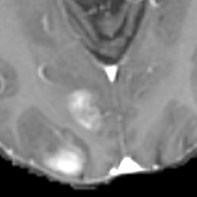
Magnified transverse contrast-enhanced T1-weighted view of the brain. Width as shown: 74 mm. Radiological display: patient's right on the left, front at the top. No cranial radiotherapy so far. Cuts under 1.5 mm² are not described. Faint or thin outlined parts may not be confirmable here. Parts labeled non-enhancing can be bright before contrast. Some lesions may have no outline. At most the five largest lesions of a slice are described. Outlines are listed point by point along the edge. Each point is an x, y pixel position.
Findings: A metastasis, 17 × 14 mm, lies in the right parieto-occipital region. It has a part labeled non-enhancing. Position: outline 62,144 80,146 83,152 83,170 70,180 58,174 50,174 37,163 42,157 54,155. In the right parieto-occipital region there is a metastasis, 18 × 13 mm. It has a part labeled non-enhancing. In the picture: outline 76,89 89,89 96,94 95,102 100,108 102,125 94,133 78,126 74,115 64,105 68,95.
Impression: Multiple brain metastases.